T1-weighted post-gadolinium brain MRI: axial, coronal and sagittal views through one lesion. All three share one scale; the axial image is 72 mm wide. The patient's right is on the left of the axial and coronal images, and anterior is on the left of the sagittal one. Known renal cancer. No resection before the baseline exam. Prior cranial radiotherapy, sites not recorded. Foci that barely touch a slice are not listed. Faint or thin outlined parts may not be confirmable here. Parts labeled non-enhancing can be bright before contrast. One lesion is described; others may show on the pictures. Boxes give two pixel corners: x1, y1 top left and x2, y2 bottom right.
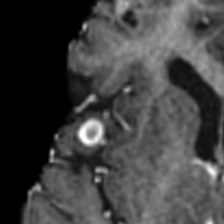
Axial: 11 × 10 mm, box x1=75 y1=117 x2=106 y2=147.
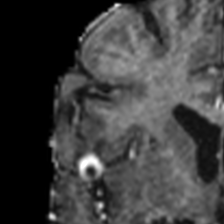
Coronal: 11 × 10 mm, box x1=75 y1=149 x2=105 y2=182.
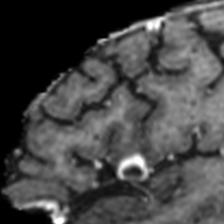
Sagittal: 12 × 11 mm, box x1=117 y1=149 x2=149 y2=182.
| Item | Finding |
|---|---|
| Lesion | enhancing metastasis in the right fronto-insular region |
| Size | 11 × 10 mm axial, 10 mm high, 0.49 mL |
| Non-enhancing core | 13% |